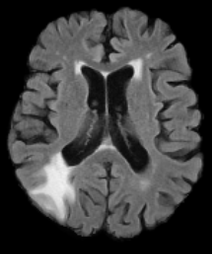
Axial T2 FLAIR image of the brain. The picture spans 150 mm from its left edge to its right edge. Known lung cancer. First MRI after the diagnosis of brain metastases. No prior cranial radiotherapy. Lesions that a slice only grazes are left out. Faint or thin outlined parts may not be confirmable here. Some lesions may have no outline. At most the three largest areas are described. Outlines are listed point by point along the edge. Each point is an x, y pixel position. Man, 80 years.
- A lesion of 13 × 10 mm in the right parieto-occipital region has surrounding bright signal, in keeping with edema, over 49 × 33 mm. Extent of the bright signal: outline 57,152 62,153 66,164 73,168 70,181 74,184 76,191 76,198 73,202 67,200 64,202 66,204 66,218 63,221 52,212 43,210 37,204 37,201 45,201 50,196 47,190 35,192 33,197 30,196 30,189 45,180 41,176 37,176 37,172 48,164 50,158.